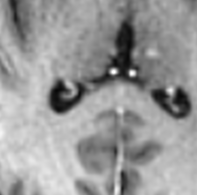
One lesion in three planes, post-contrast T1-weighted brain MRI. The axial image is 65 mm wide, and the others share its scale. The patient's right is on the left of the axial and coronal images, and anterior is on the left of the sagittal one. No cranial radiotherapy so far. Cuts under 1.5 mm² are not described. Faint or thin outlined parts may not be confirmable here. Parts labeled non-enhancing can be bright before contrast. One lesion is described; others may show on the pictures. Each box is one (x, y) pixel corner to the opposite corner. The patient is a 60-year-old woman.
Axial: 6 × 5 mm, box (144, 46) to (160, 59).
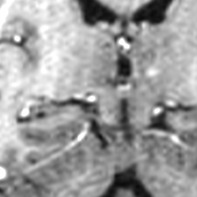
Coronal: 5 × 4 mm, box (144, 65) to (159, 76).
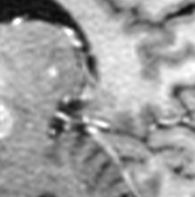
Sagittal: 4 mm, box (46, 65) to (59, 76).
There is a metastasis in the left deep gray matter. It measures 6 × 5 mm in the axial plane and 4 mm in total height, with a volume of 0.04 mL.